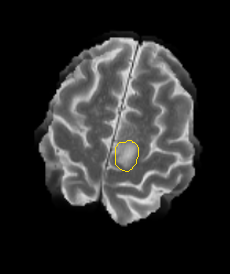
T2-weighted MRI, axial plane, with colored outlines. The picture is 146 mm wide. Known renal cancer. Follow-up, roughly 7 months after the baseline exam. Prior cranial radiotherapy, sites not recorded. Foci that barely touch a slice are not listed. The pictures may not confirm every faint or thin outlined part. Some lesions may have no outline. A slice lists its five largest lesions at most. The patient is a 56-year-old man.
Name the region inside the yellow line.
Edema, covering 2.2 cm² of this slice.